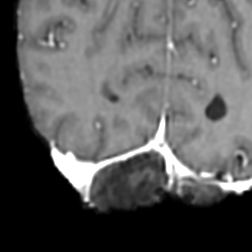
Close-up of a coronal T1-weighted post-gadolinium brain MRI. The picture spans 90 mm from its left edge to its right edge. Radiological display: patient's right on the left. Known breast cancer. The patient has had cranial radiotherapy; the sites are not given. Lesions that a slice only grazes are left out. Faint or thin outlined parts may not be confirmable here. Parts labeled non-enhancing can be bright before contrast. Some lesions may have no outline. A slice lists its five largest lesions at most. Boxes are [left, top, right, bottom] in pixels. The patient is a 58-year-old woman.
{"cavity": "in the right posterior fossa, 30 × 24 mm; box [92, 147, 171, 216]", "cavity 2": "in the left cerebellar hemisphere, 12 × 8 mm; box [206, 188, 238, 210]"}